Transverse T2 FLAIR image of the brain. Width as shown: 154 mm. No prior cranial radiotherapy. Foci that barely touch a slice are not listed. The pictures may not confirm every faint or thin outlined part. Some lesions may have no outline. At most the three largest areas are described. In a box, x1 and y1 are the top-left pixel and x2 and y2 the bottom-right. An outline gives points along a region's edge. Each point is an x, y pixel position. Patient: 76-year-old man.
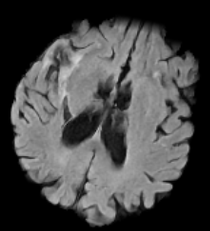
Findings: The surgical cavity in the right cerebral hemisphere is bordered by 40 × 15 mm of bright signal, edema or treatment change. Extent of the bright signal: outline 67,49 77,52 81,51 83,58 79,64 74,68 74,70 68,78 66,87 67,92 70,97 68,99 66,98 63,99 61,102 58,99 60,97 60,87 58,86 58,80 60,79 60,71 62,69 66,69 69,66 71,60 71,59 65,51. An area of bright signal 11 × 6 mm across, edema or treatment change, touches no outlined lesion on this slice. Extent of the bright signal: box x1=44 y1=54 x2=52 y2=69.
Impression: Perilesional edema or treatment change.